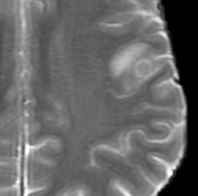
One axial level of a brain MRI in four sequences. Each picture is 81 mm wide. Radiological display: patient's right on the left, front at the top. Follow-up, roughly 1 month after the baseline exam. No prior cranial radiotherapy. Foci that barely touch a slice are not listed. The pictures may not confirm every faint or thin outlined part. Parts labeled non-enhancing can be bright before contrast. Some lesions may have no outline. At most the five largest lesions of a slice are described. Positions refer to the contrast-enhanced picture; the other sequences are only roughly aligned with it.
T2-weighted image.
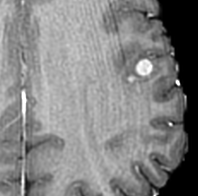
Post-contrast T1-weighted image.
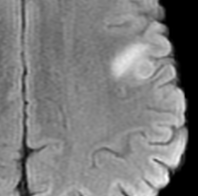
FLAIR image.
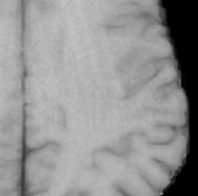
Pre-contrast T1-weighted image.
{"lesion 1": "enhancing metastasis in the left frontoparietal region, 13 × 8 mm in two parts, edema 20 × 17 mm"}